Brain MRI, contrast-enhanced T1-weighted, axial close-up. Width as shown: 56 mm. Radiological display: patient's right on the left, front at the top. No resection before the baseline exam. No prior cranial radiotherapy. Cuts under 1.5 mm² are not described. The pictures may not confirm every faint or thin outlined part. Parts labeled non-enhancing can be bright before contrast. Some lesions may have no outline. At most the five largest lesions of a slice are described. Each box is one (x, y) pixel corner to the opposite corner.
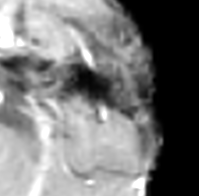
{"lesion 1": "lesion in the left temporal lobe, 2 mm, faint; box (99, 57) to (106, 64)"}